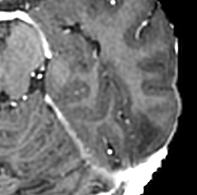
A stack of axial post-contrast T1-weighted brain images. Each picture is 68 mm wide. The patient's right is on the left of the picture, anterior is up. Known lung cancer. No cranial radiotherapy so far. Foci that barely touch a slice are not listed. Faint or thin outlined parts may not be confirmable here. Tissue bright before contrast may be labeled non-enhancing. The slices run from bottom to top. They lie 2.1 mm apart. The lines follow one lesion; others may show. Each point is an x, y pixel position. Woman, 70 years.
Slice 1: the lesion has no outline here.
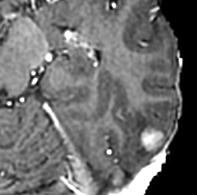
Slice 2: 10 × 8 mm, (151, 138).
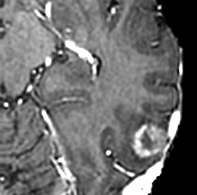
Slice 3: 13 × 12 mm, with a non-enhancing core, (147, 141).
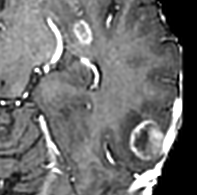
Slice 4: 16 × 13 mm, with a non-enhancing core, (145, 140).
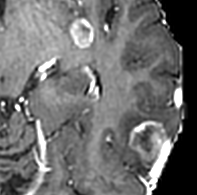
Slice 5: 14 × 13 mm, with a non-enhancing core, (146, 139).
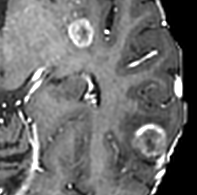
Slice 6: 13 × 13 mm, with a non-enhancing core, (148, 140).
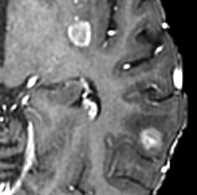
Slice 7: 10 × 10 mm, (151, 138).
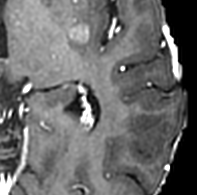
Slice 8: the lesion has no outline here.
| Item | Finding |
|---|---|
| Lesion | enhancing metastasis in the left temporal lobe |
| Size | 16 × 13 mm axial, 13 mm high, 1.2 mL |
| Non-enhancing core | 21% |